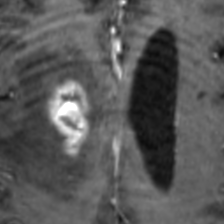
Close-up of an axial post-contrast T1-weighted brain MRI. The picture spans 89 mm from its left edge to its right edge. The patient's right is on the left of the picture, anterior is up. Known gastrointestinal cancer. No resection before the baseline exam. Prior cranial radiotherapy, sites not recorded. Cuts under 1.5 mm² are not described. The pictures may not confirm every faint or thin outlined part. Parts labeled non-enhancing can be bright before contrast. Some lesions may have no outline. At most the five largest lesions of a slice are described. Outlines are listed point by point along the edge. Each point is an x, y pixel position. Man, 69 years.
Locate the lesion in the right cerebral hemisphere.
Outline 65,79 81,82 91,102 90,130 74,157 65,153 44,111 51,88.
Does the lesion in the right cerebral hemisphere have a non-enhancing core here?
Yes, a non-enhancing core is outlined in it.
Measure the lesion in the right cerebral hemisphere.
About 31 × 19 mm.